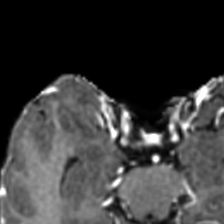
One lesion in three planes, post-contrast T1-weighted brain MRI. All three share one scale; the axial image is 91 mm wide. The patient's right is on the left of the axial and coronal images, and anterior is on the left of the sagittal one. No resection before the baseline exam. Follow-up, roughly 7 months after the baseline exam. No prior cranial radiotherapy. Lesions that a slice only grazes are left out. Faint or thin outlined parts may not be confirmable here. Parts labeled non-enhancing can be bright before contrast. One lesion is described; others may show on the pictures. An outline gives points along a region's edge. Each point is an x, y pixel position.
Axial: 11 × 10 mm, outline (141, 129) (149, 133) (162, 133) (162, 146) (147, 149) (144, 147) (138, 148) (138, 141) (142, 140).
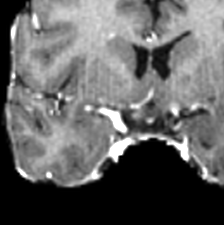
Coronal: 12 mm long and up to 3 mm thick, outline (138, 133) (162, 133) (166, 139) (150, 138) (138, 142).
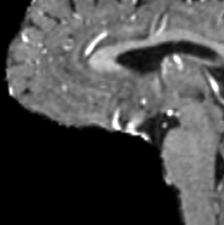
Sagittal: 11 mm long and up to 3 mm thick, outline (127, 127) (133, 131) (143, 131) (149, 134) (150, 139) (144, 140) (140, 135) (125, 133) (124, 128).
- The images show a sheet-like enhancing lesion near the midline.
- It extends over 11 mm in the axial plane and 6 mm in height; volume 0.17 mL.